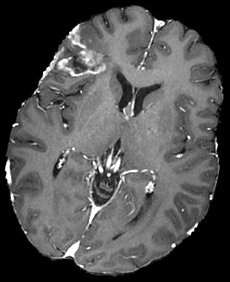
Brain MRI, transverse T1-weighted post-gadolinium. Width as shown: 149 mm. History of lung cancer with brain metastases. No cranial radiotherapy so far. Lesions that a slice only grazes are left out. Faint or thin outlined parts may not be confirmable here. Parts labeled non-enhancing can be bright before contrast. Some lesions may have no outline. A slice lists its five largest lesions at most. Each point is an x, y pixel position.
- Postoperative cavity in the right frontal lobe, 24 × 16 mm. Position: (67, 49).
- In the right fronto-insular region there is enhancement along the surgical cavity, 32 × 28 mm. Position: (94, 62).